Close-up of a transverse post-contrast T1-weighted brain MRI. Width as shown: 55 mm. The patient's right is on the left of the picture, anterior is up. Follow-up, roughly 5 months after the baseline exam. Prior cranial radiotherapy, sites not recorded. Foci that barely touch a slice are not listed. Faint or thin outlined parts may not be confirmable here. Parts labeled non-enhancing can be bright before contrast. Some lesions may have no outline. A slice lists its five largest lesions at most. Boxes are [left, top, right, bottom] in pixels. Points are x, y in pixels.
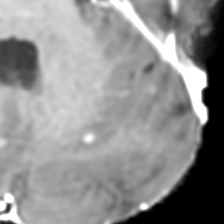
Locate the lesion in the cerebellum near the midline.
Box [0, 138, 5, 146].
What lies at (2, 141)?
In the cerebellum near the midline there is an enhancing nodule, 2 mm in the part shown.